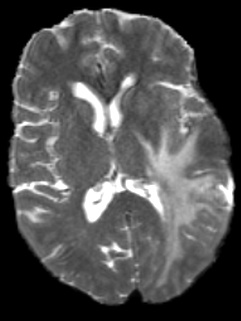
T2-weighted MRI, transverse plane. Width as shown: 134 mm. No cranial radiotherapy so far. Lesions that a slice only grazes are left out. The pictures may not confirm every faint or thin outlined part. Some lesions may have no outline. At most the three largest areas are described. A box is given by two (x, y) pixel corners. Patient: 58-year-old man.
An area of bright signal 83 × 53 mm across, edema or treatment change, touches no outlined lesion on this slice. Extent of the bright signal: box (135, 123)-(231, 273).